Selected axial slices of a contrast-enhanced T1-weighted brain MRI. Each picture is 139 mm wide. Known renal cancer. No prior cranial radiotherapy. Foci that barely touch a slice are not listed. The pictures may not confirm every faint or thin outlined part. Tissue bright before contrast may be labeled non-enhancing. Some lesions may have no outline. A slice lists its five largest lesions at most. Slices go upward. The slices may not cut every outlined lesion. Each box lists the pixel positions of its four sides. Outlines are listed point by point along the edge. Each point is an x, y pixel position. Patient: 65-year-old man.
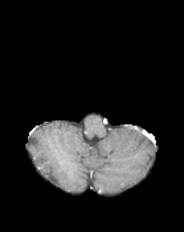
Slice 1: Faint lesion in the left cerebellar hemisphere, 5 mm, box left=120, top=182, right=124, bottom=188.
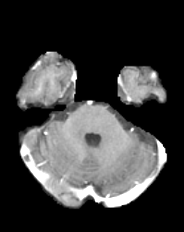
Slice 2: Poorly enhancing lesion in the right cerebellar hemisphere, 5 × 3 mm, outline (53, 139) (56, 139) (57, 145) (53, 142).
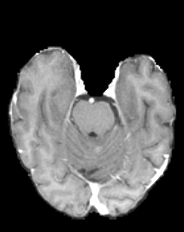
Slice 3: Faint lesion in the cerebellum near the midline, 6 × 5 mm, outline (95, 147) (102, 147) (99, 153) (95, 152).
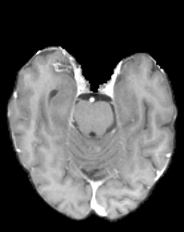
Slice 4: Faint lesion in the right temporal lobe, 6 × 4 mm, outline (25, 74) (30, 74) (30, 78) (25, 80); poorly enhancing lesion in the cerebellum near the midline, 5 × 5 mm, outline (95, 147) (101, 147) (101, 151) (97, 153).
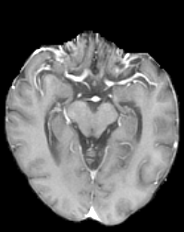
Slice 5: Poorly enhancing lesion on the right, 7 × 6 mm, outline (68, 111) (74, 111) (74, 113) (76, 115) (75, 117) (69, 117).
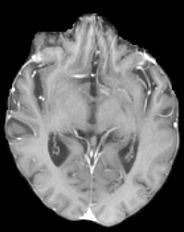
Slice 6: Faint lesion in the left cerebral hemisphere, 9 × 4 mm, outline (99, 89) (104, 89) (107, 92) (108, 92) (109, 94) (110, 95) (105, 95) (104, 94) (102, 94) (100, 92) (99, 92).
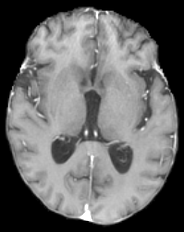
Slice 7: Faint lesion in the left temporal lobe, 5 × 4 mm, outline (156, 120) (159, 120) (159, 121) (162, 122) (162, 124) (161, 124) (160, 126) (157, 126).
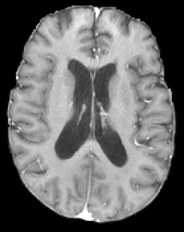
Slice 8: Lesion in the right parieto-occipital region, 2 mm, box left=30, top=182, right=32, bottom=185; lesion in the left parieto-occipital region, 4 mm, box left=124, top=205, right=128, bottom=209.
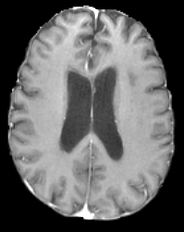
Slice 9: Lesion in the right parieto-occipital region, 3 mm, box left=58, top=187, right=62, bottom=190.
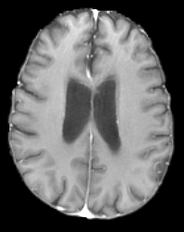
Slice 10: Enhancing lesion in the paramedian frontal region, 4 mm, box left=99, top=50, right=103, bottom=54.
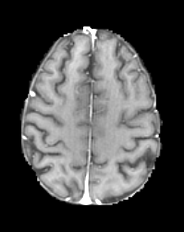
Slice 11: Lesion in the left frontoparietal region, 3 mm, box left=144, top=135, right=148, bottom=136.
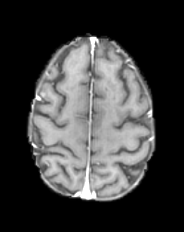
Slice 12: Enhancing metastasis in the right frontal lobe, 6 × 4 mm, outline (40, 92) (45, 92) (45, 98) (40, 95).
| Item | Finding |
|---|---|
| Metastases | 13, total 0.50 mL |
| Largest by volume | 9 × 4 mm in the left cerebral hemisphere |